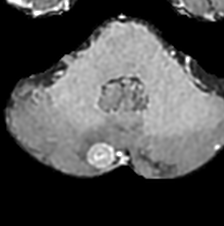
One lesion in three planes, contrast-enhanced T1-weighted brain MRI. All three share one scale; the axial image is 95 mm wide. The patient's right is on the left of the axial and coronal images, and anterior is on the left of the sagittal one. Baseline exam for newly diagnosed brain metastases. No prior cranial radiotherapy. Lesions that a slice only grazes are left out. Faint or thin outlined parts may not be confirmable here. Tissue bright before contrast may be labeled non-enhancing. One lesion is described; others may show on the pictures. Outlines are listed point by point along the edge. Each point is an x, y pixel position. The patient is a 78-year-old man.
Axial: 13 × 12 mm, outline 98,142 105,142 114,149 114,162 109,169 96,169 86,160 89,148.
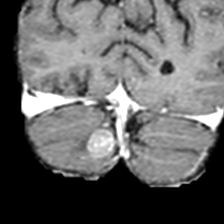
Coronal: 14 × 12 mm, outline 99,130 112,132 114,136 114,151 108,156 102,156 100,159 95,159 88,153 86,144 92,132.
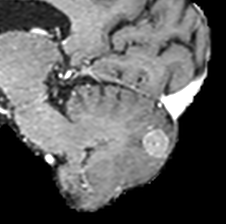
Sagittal: 13 × 12 mm, outline 160,128 169,136 169,152 156,159 144,152 142,138 145,133.
{"lesion": "enhancing lesion in the right cerebellar hemisphere", "size": "13 × 12 mm axial, 13 mm high, 0.88 mL"}